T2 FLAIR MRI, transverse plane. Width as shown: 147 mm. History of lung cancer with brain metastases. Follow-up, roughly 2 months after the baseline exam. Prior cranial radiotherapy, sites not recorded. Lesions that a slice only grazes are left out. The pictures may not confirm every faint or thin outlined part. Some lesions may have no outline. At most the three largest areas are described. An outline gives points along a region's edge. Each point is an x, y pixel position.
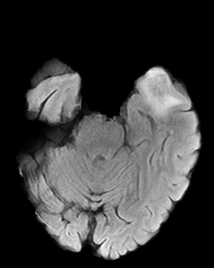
Findings: Edema of 29 × 17 mm is seen at this level, with no outlined lesion in it. Extent of the bright signal: outline 145,84 145,86 147,88 147,92 153,99 155,99 157,101 160,101 164,96 172,95 179,99 181,103 176,106 173,106 168,110 165,115 159,116 155,113 154,108 147,99 147,95 143,85. Bright signal of 13 × 10 mm, edema or treatment change, borders a 12 × 9 mm lesion in the left temporal lobe. Extent of the bright signal: outline 155,68 162,69 166,72 165,74 156,74 154,76 155,83 152,83 147,77 147,74 151,69.
Impression: Perilesional edema or treatment change.